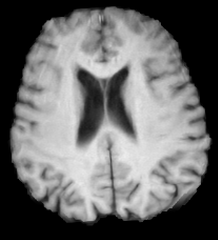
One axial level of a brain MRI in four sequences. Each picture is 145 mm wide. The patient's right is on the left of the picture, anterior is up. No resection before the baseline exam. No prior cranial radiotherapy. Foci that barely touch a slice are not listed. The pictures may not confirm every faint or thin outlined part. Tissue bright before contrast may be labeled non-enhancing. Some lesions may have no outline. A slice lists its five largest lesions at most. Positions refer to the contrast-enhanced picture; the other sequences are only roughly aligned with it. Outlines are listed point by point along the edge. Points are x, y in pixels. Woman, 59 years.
Pre-contrast T1-weighted image.
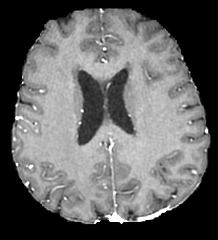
Contrast-enhanced T1-weighted image.
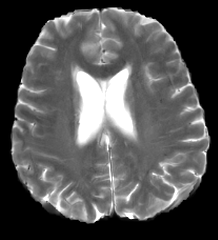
T2-weighted image.
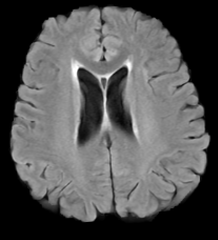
FLAIR image.
Findings: Two lesions are outlined on this slice. A thin, surface-based enhancing metastasis over the right parietal region measures 12 mm from end to end in two parts. Location in the picture: parts at outline (13, 137) (16, 137) (17, 139) (19, 140) (19, 142) (17, 141) (17, 142) (15, 141) (13, 141) and outline (18, 146) (20, 146) (20, 150) (17, 152) (17, 154) (15, 155) (15, 150). In the right cerebral hemisphere there is a lesion, 16 × 9 mm in two parts. Its enhancement is faint at this level. There is no edema around it at this level. In the picture: parts at outline (17, 125) (21, 125) (22, 128) (17, 128) and outline (20, 116) (26, 120) (29, 120) (32, 123) (33, 123) (34, 124) (34, 127) (35, 128) (38, 127) (39, 128) (39, 131) (37, 133) (34, 132) (31, 126) (30, 125) (28, 125) (27, 123) (25, 123) (24, 121) (21, 120) (19, 118).
Impression: Multiple brain metastases.